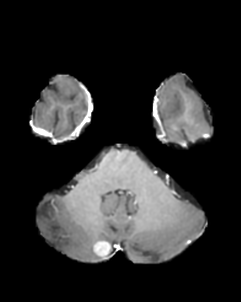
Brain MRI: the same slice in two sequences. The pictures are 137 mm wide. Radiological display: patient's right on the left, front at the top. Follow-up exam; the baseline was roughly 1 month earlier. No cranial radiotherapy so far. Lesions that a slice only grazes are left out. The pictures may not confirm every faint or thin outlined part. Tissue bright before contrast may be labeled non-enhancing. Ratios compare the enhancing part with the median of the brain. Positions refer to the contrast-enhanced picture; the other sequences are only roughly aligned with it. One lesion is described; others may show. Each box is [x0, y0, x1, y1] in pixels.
Contrast-enhanced T1-weighted image.
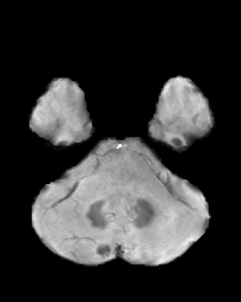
Susceptibility-weighted image.
Findings: In the right cerebellar hemisphere there is an enhancing metastasis, 12 × 10 mm. Location in the picture: box [93, 241, 113, 258].